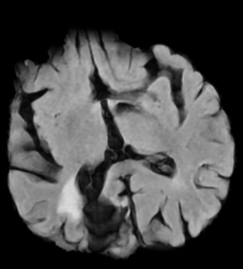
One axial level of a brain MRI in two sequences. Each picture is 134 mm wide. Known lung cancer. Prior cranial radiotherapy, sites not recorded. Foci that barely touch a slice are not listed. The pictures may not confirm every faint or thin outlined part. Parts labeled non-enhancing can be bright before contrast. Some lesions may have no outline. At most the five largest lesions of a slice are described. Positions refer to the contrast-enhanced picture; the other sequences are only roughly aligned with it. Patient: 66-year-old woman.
T2 FLAIR image.
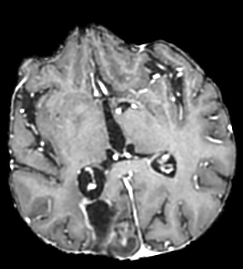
Contrast-enhanced T1-weighted image.
Postoperative cavity in the right parieto-occipital region, 26 × 23 mm. T2/FLAIR-bright signal of 26 × 14 mm, edema or treatment change, borders it. Enhancing tissue at the cavity margin in the right parietal lobe measures 28 × 20 mm in four parts. The same patch of bright signal touches it. Enhancing tissue at the cavity margin in the right parieto-occipital region measures 4 mm. T2/FLAIR-bright signal around it, in keeping with edema, spans 7 × 5 mm.